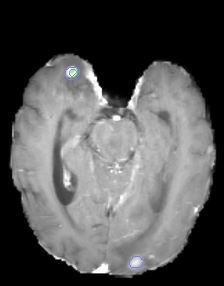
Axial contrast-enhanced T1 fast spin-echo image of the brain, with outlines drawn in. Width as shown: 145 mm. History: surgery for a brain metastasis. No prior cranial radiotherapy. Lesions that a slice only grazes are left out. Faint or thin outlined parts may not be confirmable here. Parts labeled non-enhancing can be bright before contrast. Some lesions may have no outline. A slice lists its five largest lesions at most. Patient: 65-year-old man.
Blue: tumor; green: non-enhancing core.
Findings: Two lesions are outlined on this slice. There is a metastasis in the right temporal lobe, measuring 10 × 8 mm. It has a non-enhancing center. There is a metastatic lesion in the left parieto-occipital region, measuring 9 × 7 mm.